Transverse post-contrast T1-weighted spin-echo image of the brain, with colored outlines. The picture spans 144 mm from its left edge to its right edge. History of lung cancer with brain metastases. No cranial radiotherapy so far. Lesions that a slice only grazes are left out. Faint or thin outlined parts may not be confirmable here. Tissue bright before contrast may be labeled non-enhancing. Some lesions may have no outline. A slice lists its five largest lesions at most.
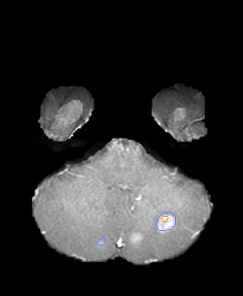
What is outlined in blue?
A faint lesion in the right cerebellar hemisphere measures 6 × 4 mm. In the left cerebellar hemisphere there is a metastasis, 12 × 10 mm. A small part of it does not enhance.
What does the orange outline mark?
The non-enhancing core, 4 mm.